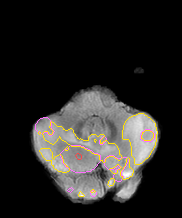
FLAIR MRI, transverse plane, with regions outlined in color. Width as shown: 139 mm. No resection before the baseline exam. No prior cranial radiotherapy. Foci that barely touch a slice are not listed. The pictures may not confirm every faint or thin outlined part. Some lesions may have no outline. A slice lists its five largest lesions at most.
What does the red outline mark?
The non-enhancing core, 5 mm.
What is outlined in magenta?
There is a lesion in the right posterior fossa, measuring 15 × 13 mm. There is a lesion in the right cerebellar hemisphere, measuring 30 × 20 mm. There is a metastasis in the left medial cerebellum, measuring 6 × 4 mm. There is a lesion near the tentorium on the left, measuring 21 × 18 mm. A lesion, 11 × 10 mm, lies in the left cerebellar hemisphere.
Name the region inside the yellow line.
Edema, covering 14.4 cm² of this slice.